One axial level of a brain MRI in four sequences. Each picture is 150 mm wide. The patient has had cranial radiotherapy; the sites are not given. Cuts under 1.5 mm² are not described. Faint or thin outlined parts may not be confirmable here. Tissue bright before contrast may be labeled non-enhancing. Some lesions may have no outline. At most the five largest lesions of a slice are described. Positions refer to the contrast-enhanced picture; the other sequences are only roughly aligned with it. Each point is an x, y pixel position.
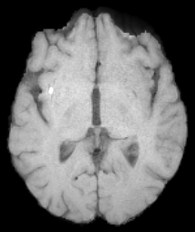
Pre-contrast T1-weighted image.
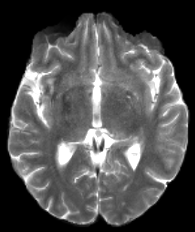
T2-weighted image.
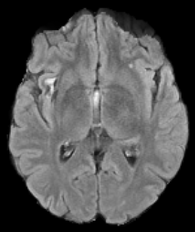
T2 FLAIR image.
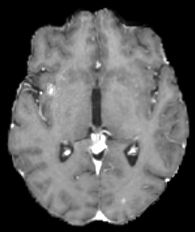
Contrast-enhanced T1-weighted image.
Two lesions are outlined on this slice. An enhancing lesion in the right subinsular region measures 9 × 8 mm. It has a part labeled non-enhancing. T2/FLAIR-bright signal of 10 × 7 mm, in keeping with edema, is outlined beside it. In the picture: (50, 88). In the left parieto-occipital region there is a poorly enhancing lesion, 6 × 5 mm. Location in the picture: (123, 201).